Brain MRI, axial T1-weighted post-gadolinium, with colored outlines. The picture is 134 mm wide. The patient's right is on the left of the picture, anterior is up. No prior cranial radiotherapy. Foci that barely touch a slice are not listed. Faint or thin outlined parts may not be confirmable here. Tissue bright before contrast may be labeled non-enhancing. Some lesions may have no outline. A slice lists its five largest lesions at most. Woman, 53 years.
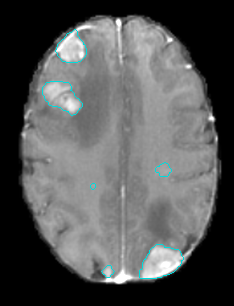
Cyan: tumor.
- There is a metastasis in the right frontal lobe, measuring 25 × 16 mm.
- An enhancing metastasis, 19 × 17 mm, lies in the right frontal lobe.
- There is an enhancing nodule in the right parieto-occipital region, measuring 7 × 6 mm.
- In the left parieto-occipital region there is an enhancing mass, 27 × 18 mm.
- A poorly enhancing lesion in the left frontoparietal region measures 9 × 8 mm.